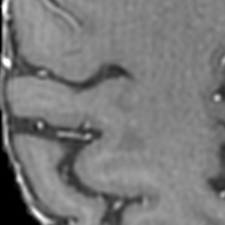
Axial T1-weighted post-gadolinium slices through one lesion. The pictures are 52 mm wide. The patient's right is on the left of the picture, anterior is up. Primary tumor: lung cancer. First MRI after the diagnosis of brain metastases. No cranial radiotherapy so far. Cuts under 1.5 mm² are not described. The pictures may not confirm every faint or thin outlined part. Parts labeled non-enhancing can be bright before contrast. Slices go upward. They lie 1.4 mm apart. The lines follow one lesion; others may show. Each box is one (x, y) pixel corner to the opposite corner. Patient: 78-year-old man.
Slice 1: the lesion has no outline here.
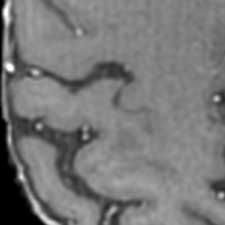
Slice 2: 7 × 3 mm, faint, box (98, 155) to (122, 173).
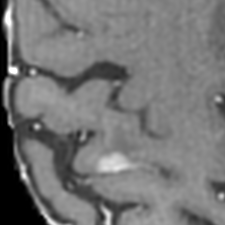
Slice 3: 9 × 6 mm, box (95, 152) to (131, 173).
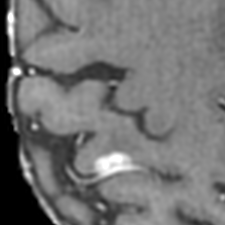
Slice 4: 9 × 8 mm, box (95, 152) to (134, 179).
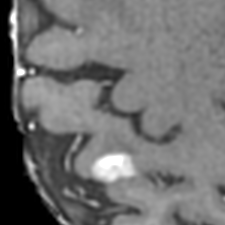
Slice 5: 11 × 8 mm, box (89, 152) to (137, 182).
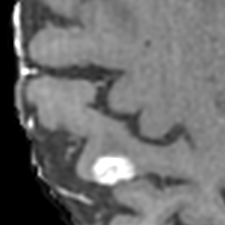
Slice 6: 11 × 8 mm, box (89, 152) to (137, 185).
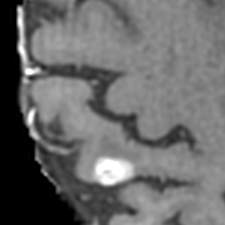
Slice 7: 11 × 7 mm, box (92, 158) to (137, 185).
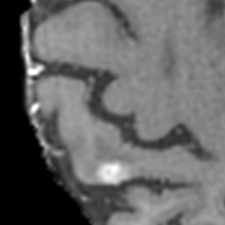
Slice 8: 9 × 6 mm, box (95, 161) to (131, 185).
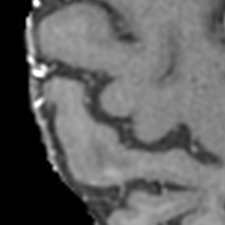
Slice 9: 5 mm, faint, box (101, 161) to (121, 179).
There is an enhancing lesion in the right parietal lobe. It measures 11 × 8 mm in the axial plane and 10 mm in total height, with a volume of 0.43 mL.